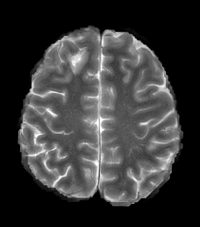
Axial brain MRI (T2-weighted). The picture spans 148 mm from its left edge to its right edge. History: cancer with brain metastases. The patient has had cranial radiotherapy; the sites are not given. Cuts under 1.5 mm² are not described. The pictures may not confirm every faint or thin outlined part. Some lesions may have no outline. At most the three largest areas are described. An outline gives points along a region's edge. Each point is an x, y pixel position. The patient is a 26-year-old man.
Findings: The surgical cavity in the right frontal lobe is bordered by 20 × 17 mm of bright signal, edema or treatment change. Extent of the bright signal: outline 85,49 89,49 89,59 88,60 87,66 83,71 80,73 77,73 75,71 76,69 73,68 67,60 67,54 70,52 71,54 70,58 71,61 74,65 76,66 78,62 76,60 74,61 75,59 74,56 78,57 79,59 81,59 83,55 87,51.
Impression: Perilesional edema.